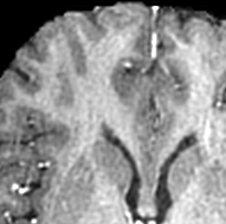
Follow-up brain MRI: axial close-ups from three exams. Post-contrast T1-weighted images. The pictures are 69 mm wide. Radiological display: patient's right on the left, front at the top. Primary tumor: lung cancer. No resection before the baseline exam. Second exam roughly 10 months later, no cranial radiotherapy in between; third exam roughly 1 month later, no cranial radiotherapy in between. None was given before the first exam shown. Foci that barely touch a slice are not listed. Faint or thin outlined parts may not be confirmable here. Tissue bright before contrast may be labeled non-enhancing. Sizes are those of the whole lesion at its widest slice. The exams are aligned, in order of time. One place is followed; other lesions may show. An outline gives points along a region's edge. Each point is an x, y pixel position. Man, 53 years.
First exam: no lesion outlined at this place.
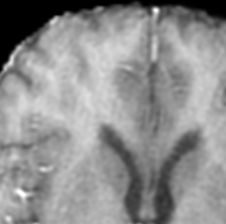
Second exam: no lesion outlined at this place.
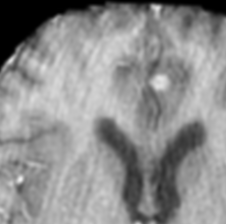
Third exam: 6 × 5 mm, 0.10 mL, outline 155,75 168,77 171,85 167,91 154,91 151,81.
A lesion in the paramedian frontal region is followed. On the second exam, it has no outline yet. On the third exam, it has newly appeared (6 mm).